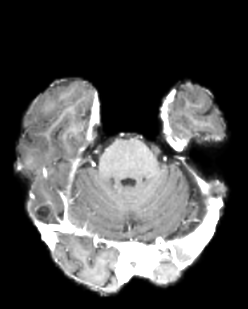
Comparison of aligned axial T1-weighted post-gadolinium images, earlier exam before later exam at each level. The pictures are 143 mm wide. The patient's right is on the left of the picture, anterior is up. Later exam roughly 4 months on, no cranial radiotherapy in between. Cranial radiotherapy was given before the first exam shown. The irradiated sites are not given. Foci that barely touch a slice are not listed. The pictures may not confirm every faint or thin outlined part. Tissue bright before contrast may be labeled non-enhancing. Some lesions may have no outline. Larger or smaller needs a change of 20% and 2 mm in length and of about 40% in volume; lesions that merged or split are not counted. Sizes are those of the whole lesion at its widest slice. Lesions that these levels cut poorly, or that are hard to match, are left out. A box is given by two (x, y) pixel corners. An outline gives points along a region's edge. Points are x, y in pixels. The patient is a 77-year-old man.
Level 1, earlier: enhancing tissue at the cavity margin in the right temporal lobe, 12 mm, parts at box (35, 206)-(39, 211) and box (45, 201)-(52, 204).
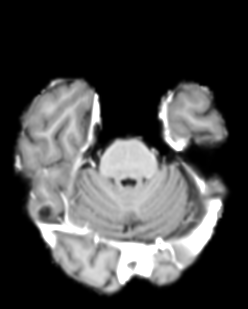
Level 1, later: the enhancing tissue at the cavity margin in the right temporal lobe measures about the same, 12 mm, outline (50, 201) (56, 204) (56, 210) (50, 204) (47, 207) (41, 208) (39, 211) (36, 211) (36, 208) (37, 208) (40, 204) (45, 203).
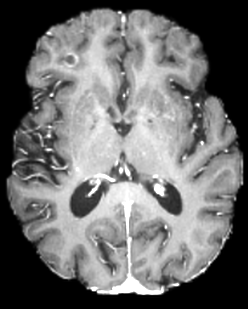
Level 2, earlier: lesion in the right frontal lobe, 11 mm, faint, box (64, 52)-(80, 68).
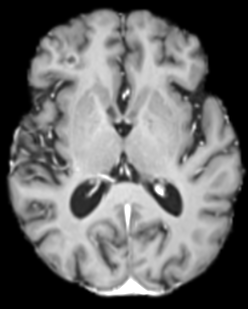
Level 2, later: the lesion in the right frontal lobe shows no clear change in size (11 mm, previously 11 mm), box (64, 52)-(80, 69).
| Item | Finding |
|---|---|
| Outlined metastases apart from tissue at the site of surgery | 1 earlier, 1 later |
| Their volume | 0.43 to 0.45 mL |
| Changes | two stable |